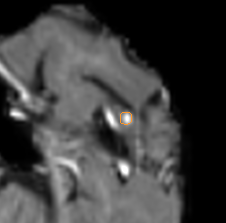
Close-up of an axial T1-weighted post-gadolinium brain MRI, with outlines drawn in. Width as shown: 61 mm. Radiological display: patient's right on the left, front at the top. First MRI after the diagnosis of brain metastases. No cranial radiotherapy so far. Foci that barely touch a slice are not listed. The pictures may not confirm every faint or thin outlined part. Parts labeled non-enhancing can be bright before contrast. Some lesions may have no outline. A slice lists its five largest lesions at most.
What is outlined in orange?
A metastasis, 4 mm, lies in the left temporal lobe.